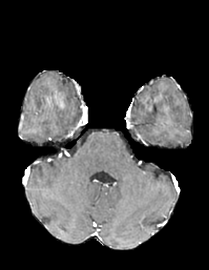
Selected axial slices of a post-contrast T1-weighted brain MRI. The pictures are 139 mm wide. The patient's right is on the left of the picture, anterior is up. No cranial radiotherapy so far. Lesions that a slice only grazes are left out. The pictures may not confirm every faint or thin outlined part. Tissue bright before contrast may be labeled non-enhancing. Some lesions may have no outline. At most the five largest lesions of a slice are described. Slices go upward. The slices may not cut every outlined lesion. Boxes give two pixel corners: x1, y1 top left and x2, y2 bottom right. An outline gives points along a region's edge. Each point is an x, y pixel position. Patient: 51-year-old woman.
Slice 1: Lesion in the right temporal lobe, 5 mm, box x1=55 y1=112 x2=61 y2=118; poorly enhancing lesion in the right cerebellar hemisphere, 5 mm, box x1=58 y1=228 x2=64 y2=234.
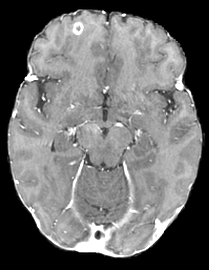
Slice 2: Enhancing metastasis in the right frontal lobe, 10 × 9 mm, outline 76,22 82,22 84,25 82,35 74,35 72,32 73,24.
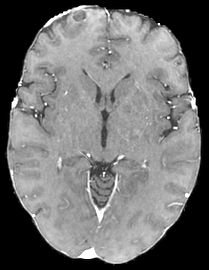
Slice 3: Metastatic lesion in the right frontal lobe, 11 × 10 mm, outline 81,8 88,9 89,17 85,22 77,22 73,18 73,14 76,10; metastatic lesion in the left frontal lobe, 6 × 3 mm, outline 178,62 184,63 184,66 179,67 176,65.
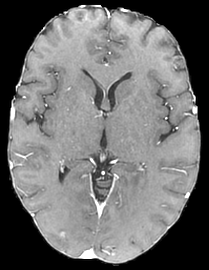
Slice 4: Enhancing lesion in the right occipital lobe, 5 × 4 mm, outline 61,231 65,231 64,238 58,236; metastatic lesion in the right frontal lobe, 11 × 10 mm, outline 77,8 86,8 88,10 88,20 83,23 78,23 76,21 74,12; lesion in the left occipital lobe, 2 mm, box x1=149 y1=227 x2=151 y2=230; lesion in the left frontal lobe, 5 × 5 mm, outline 179,57 183,57 183,64 177,62.
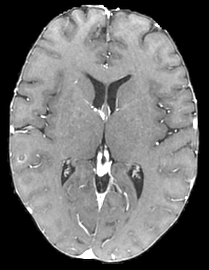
Slice 5: Enhancing nodule in the right temporal lobe, 8 × 6 mm, outline 23,154 27,154 27,161 25,163 18,163 17,157; faint lesion in the right occipital lobe, 3 mm, box x1=60 y1=231 x2=63 y2=235; lesion in the left occipital lobe, 3 mm, box x1=148 y1=228 x2=152 y2=231; faint lesion in the left cerebral hemisphere, 2 mm, box x1=148 y1=205 x2=150 y2=207; metastatic lesion in the left frontal lobe, 6 × 5 mm, outline 177,57 183,57 183,64 176,61.
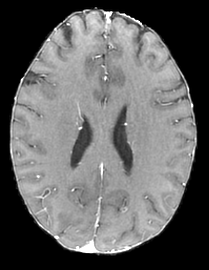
Slice 6: Lesion in the left parieto-occipital region, 5 mm, box x1=121 y1=207 x2=128 y2=213; lesion in the left parieto-occipital region, 4 mm, box x1=126 y1=218 x2=130 y2=222.
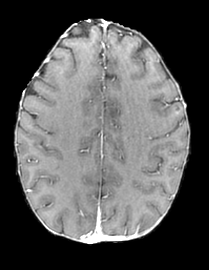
Slice 7: Faint lesion in the right frontoparietal region, 2 mm, box x1=46 y1=144 x2=49 y2=146; metastatic lesion near the midline, 5 mm, box x1=110 y1=119 x2=115 y2=125; lesion in the left frontal lobe, 7 × 5 mm, outline 177,107 183,107 183,111 182,111 179,115 176,115 175,114 175,109.
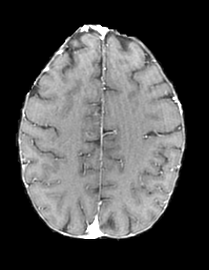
Slice 8: Lesion in the right parietal lobe, 6 × 3 mm, outline 25,153 25,161 22,161 22,154; lesion in the right frontal lobe, 2 mm, box x1=59 y1=107 x2=61 y2=109; lesion in the right frontal lobe, 2 mm, box x1=77 y1=61 x2=80 y2=64; lesion in the right cerebral hemisphere, 7 × 4 mm, outline 86,131 88,132 92,132 95,137 93,139 87,137 85,134.
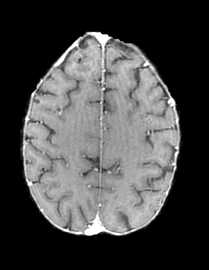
Slice 9: Metastatic lesion in the right parietal lobe, 3 mm, box x1=27 y1=151 x2=31 y2=154; lesion in the right frontal lobe, 4 mm, box x1=36 y1=99 x2=42 y2=104; lesion in the right frontal lobe, 6 × 5 mm, outline 62,106 62,113 59,114 56,112 56,108; metastasis in the right frontal lobe, 5 mm, box x1=74 y1=57 x2=81 y2=62; poorly enhancing lesion in the left frontal lobe, 8 × 4 mm in two parts, parts at outline 148,117 151,117 152,120 149,123 145,124 145,120 and outline 153,117 156,117 156,119 154,120 (six outlined lesions in all).
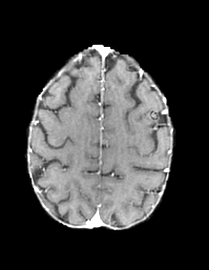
Slice 10: Lesion in the paramedian frontoparietal region, 4 mm, box x1=102 y1=139 x2=107 y2=144; poorly enhancing lesion in the left frontal lobe, 3 mm, box x1=151 y1=113 x2=156 y2=117.
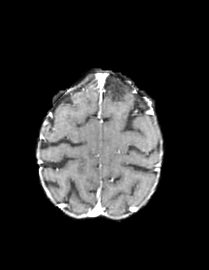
Slice 11: Faint lesion in the right frontoparietal region, 4 mm, box x1=46 y1=126 x2=50 y2=131; enhancing metastasis in the left frontoparietal region, 2 mm, box x1=118 y1=150 x2=120 y2=153.
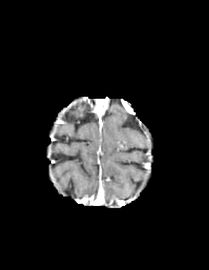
Slice 12: Enhancing lesion in the left frontoparietal region, 9 × 5 mm in two parts, parts at outline 117,148 120,148 120,151 117,151 and outline 120,141 120,143 121,144 123,144 124,146 124,145 123,141 126,141 126,144 124,148 119,146 118,143.
Outlined metastases on these slices: 26. The largest by volume, 11 × 10 mm, is in the right frontal lobe.